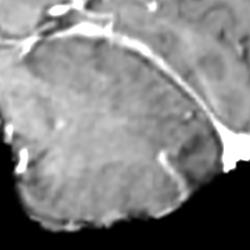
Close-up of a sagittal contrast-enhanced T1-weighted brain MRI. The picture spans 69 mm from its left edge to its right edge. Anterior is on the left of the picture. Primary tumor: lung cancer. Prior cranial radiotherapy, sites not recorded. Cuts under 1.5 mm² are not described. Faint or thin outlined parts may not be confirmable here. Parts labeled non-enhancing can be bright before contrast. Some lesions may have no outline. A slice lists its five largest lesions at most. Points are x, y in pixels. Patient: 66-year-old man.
- Postoperative cavity in the right cerebellar hemisphere, 16 × 12 mm. Position: (196, 143).
- Over the right cerebellar hemisphere there is enhancing tissue at the cavity margin, 16 mm long and up to 3 mm thick. Position: (160, 156).